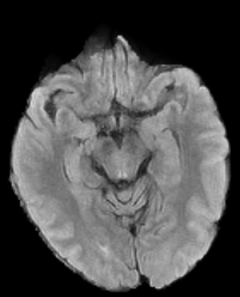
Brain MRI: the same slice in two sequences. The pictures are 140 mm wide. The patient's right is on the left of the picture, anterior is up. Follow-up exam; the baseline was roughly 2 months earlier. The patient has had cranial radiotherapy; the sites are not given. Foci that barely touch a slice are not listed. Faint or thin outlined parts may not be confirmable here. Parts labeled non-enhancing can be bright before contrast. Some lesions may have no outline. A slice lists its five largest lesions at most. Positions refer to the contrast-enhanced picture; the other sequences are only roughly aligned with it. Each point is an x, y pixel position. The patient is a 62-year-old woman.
FLAIR image.
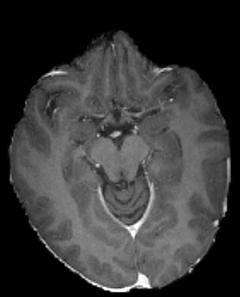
Contrast-enhanced T1-weighted image.
Findings: A sheet-like enhancing lesion on the right measures 61 mm from end to end in two parts. In the picture: parts at (40, 238) and (113, 289).
Impression: Sheet-like enhancing lesion on the right.